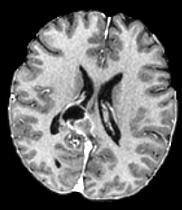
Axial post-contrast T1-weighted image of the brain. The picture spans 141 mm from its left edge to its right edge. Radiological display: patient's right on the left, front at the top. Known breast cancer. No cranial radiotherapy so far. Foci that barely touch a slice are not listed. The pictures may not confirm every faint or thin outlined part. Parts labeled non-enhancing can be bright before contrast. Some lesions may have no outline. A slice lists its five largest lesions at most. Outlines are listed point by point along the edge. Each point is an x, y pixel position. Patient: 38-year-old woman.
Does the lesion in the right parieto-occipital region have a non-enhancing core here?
No non-enhancing core is outlined in it.
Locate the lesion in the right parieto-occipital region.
Outline (73, 138) (79, 139) (79, 145) (77, 149) (67, 150) (65, 148) (65, 144) (68, 147) (71, 147) (72, 146) (69, 141).